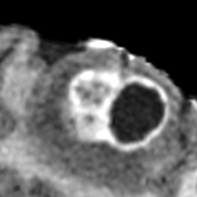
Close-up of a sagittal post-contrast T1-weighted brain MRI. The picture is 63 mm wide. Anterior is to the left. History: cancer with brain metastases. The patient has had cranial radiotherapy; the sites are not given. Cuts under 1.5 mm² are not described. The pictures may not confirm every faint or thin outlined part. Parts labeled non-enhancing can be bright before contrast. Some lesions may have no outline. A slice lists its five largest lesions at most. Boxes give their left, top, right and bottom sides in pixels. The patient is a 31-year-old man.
- A ring-enhancing lesion in the right frontoparietal region measures 35 × 26 mm. It is partly non-enhancing. Position: box left=65, top=67, right=172, bottom=152.